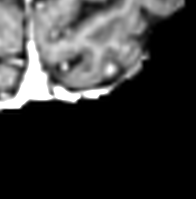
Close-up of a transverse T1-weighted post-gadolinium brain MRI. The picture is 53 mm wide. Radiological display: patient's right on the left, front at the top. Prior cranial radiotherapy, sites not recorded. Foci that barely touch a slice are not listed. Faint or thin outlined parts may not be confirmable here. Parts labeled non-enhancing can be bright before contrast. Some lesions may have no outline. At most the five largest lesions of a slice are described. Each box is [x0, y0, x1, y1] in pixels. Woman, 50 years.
Findings: A metastatic lesion, 4 mm, lies in the left parietal lobe. Position: box [103, 62, 117, 75].
Impression: Metastasis in the left parietal lobe.